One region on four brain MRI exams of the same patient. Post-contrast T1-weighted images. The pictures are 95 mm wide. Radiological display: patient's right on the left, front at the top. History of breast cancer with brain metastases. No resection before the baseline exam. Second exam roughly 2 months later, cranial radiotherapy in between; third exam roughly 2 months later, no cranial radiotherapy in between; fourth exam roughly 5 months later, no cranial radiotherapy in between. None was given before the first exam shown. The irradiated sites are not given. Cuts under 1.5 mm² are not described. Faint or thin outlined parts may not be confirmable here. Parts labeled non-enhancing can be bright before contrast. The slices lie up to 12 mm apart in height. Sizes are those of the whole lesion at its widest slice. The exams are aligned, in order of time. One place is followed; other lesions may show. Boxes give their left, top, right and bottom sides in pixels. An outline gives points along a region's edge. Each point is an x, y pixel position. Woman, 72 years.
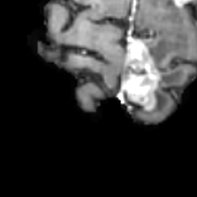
First exam: 36 × 19 mm, 9.1 mL, outline (131, 39) (150, 40) (147, 45) (149, 52) (159, 69) (159, 88) (154, 94) (156, 105) (150, 113) (131, 102) (123, 87) (129, 71).
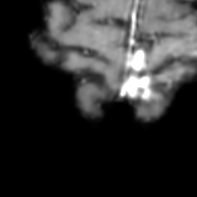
Second exam: 25 × 14 mm, 2.7 mL, parts at outline (130, 76) (139, 78) (151, 77) (151, 89) (153, 92) (151, 102) (129, 97) (128, 80) and outline (136, 51) (144, 51) (147, 54) (147, 68) (142, 71) (134, 71) (129, 63) (132, 59) (132, 54).
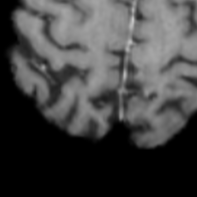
Third exam: 5 mm, 0.01 mL, faint, box left=144, top=88, right=151, bottom=96.
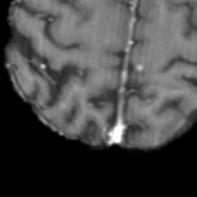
Fourth exam: 4 mm, 0.03 mL, box left=137, top=64, right=144, bottom=70.
- The images follow a lesion in the left frontoparietal region.
- On the second exam, it decreased from 36 to 25 mm.
- On the third exam, it decreased from 25 to 5 mm (volume 2.7 to 0.01 mL).
- On the fourth exam, it measures 4 mm, previously 5 mm (volume 0.01 to 0.03 mL).